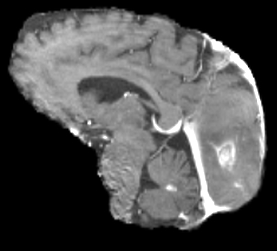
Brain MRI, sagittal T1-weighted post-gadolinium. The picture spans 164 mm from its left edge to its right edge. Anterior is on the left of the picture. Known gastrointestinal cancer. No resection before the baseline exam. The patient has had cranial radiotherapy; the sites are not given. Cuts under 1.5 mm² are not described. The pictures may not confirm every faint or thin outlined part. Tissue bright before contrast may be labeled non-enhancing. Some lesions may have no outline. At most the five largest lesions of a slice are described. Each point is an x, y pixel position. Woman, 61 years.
{"lesions on this slice": 2, "lesion 1": "metastasis in the cerebellum near the midline, 8 × 7 mm, with a part labeled non-enhancing; (171, 189)", "lesion 2": "metastasis in the right parieto-occipital region, 21 × 17 mm, with a part labeled non-enhancing; (227, 155)"}